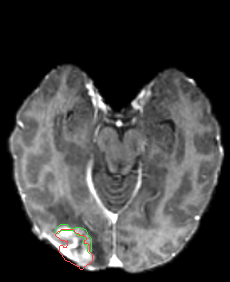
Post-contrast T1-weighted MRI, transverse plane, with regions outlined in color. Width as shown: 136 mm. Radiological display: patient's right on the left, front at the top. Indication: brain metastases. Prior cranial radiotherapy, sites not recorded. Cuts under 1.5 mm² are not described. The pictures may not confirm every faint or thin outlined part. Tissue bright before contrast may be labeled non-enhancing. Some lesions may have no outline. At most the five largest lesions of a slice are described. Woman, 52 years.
Green: tumor; red: surgical cavity.
There is a surgical cavity near the tentorium on the right, 27 × 18 mm on this slice. There is enhancing tissue at the cavity margin over the right cerebral hemisphere, measuring 25 mm long and up to 4 mm thick.